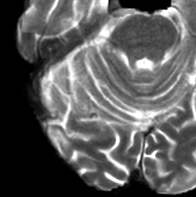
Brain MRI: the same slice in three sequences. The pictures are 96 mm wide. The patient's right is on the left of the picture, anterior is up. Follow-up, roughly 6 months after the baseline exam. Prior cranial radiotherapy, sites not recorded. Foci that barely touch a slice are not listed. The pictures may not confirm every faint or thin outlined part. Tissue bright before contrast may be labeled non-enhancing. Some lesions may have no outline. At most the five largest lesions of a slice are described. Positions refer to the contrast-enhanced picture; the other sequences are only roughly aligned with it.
T2-weighted image.
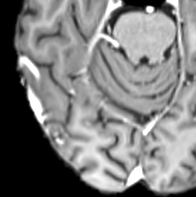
Contrast-enhanced T1-weighted image.
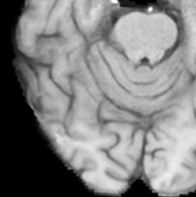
Unenhanced T1-weighted image.
Findings: Near the tentorium on the right there is a metastatic lesion, 8 × 4 mm. It has a part labeled non-enhancing. Surrounding edema measures 14 × 10 mm on this slice.
Impression: Lesion near the tentorium on the right.